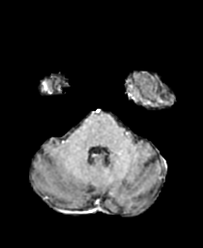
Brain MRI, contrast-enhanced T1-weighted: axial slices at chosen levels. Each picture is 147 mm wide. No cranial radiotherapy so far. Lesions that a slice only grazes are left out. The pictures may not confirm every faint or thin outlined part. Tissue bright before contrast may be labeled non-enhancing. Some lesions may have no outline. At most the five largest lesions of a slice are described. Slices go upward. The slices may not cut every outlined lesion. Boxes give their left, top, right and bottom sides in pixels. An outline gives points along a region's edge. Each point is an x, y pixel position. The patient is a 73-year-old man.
Slice 1: No metastasis recorded here.
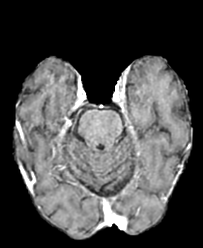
Slice 2: No metastasis recorded here.
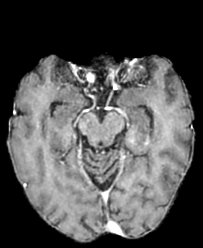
Slice 3: Enhancing lesion in the left temporal lobe, 7 × 4 mm, outline (147, 136) (149, 136) (150, 142) (145, 145).
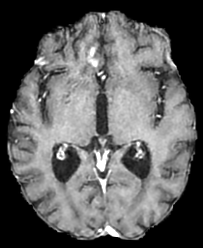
Slice 4: Enhancing metastasis in the right cerebral hemisphere, 16 × 9 mm, outline (91, 46) (95, 46) (97, 48) (94, 55) (94, 58) (99, 59) (99, 65) (96, 68) (87, 62) (88, 51).
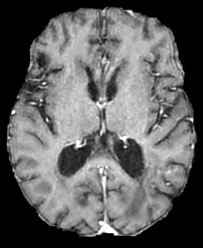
Slice 5: Metastasis in the left temporoparietal region, 4 mm, box left=166, top=170, right=170, bottom=174.
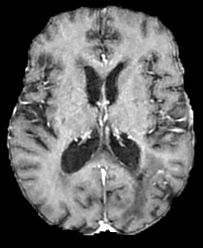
Slice 6: Metastasis in the left temporoparietal region, 3 mm, box left=158, top=170, right=162, bottom=173.
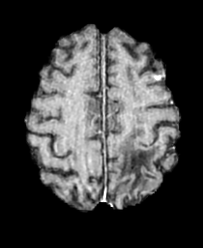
Slice 7: Enhancing lesion in the left frontal lobe, 8 × 5 mm, outline (153, 74) (161, 75) (162, 79) (155, 80) (152, 75).
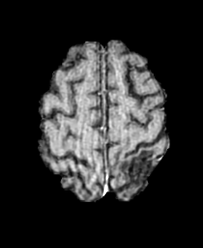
Slice 8: No metastasis recorded here.
- The exam shows five outlined metastases, 0.74 mL in all.
- The largest by volume lies in the right cerebral hemisphere and measures 16 × 9 mm.